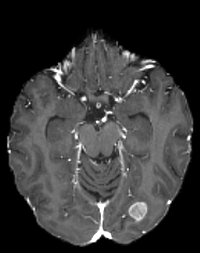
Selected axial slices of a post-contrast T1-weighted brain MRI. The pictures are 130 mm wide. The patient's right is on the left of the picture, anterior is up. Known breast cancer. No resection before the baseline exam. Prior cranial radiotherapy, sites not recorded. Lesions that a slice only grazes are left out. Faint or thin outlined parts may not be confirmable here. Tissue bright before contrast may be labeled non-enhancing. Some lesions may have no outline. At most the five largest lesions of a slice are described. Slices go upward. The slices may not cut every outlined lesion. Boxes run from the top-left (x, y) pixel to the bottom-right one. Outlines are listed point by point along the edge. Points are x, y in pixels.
Slice 1: Metastasis near the tentorium on the left, 15 × 13 mm.
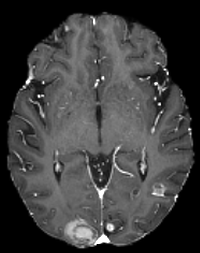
Slice 2: Metastatic lesion in the right occipital lobe, 23 × 17 mm; enhancing metastasis in the right frontal lobe, 5 mm; enhancing lesion in the paramedian occipital region, 8 × 6 mm; enhancing metastasis in the left temporo-occipital region, 11 × 11 mm.
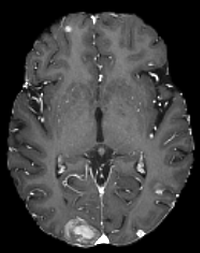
Slice 3: Lesion in the right occipital lobe, 25 × 18 mm; enhancing lesion in the right frontal lobe, 6 × 4 mm; enhancing metastasis in the left occipital lobe, 6 × 6 mm; enhancing lesion in the left temporo-occipital region, 8 × 6 mm.
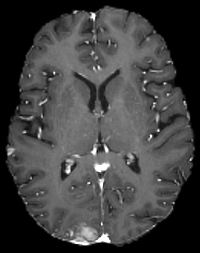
Slice 4: Enhancing nodule in the right temporal lobe, 7 × 5 mm; lesion in the right occipital lobe, 19 × 15 mm; lesion in the left frontal lobe, 4 mm, box (145, 36) to (150, 41).
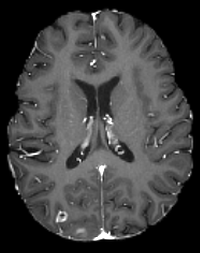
Slice 5: Enhancing lesion in the right parieto-occipital region, 10 × 8 mm; lesion in the right occipital lobe, 7 × 4 mm.
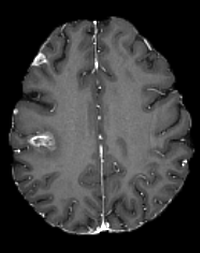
Slice 6: Enhancing metastasis in the right frontal region, 5 × 3 mm; enhancing mass in the right frontoparietal region, 19 × 13 mm; enhancing nodule in the right frontal lobe, 10 × 7 mm.
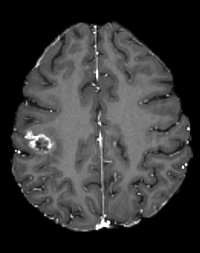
Slice 7: Enhancing mass in the right frontoparietal region, 21 × 14 mm; lesion in the right frontal lobe, 2 mm, box (86, 67) to (89, 69).
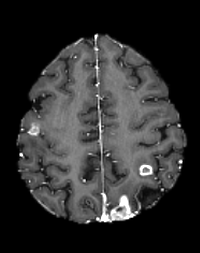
Slice 8: Enhancing nodule in the right frontal lobe, 10 × 9 mm; poorly enhancing lesion in the right parietal lobe, 3 mm, box (62, 205) to (64, 209); metastatic lesion in the left parieto-occipital region, 19 × 14 mm; enhancing lesion in the left parietal lobe, 11 × 9 mm.
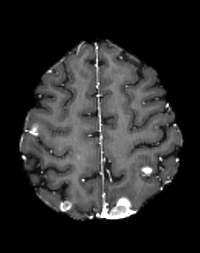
Slice 9: Enhancing nodule in the right frontal lobe, 9 × 8 mm; metastasis in the right parietal lobe, 9 × 8 mm; enhancing metastasis in the left parieto-occipital region, 17 × 13 mm; enhancing nodule in the left parietal lobe, 9 × 8 mm.
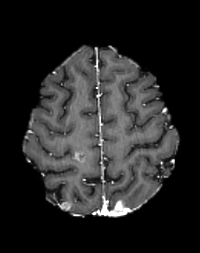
Slice 10: Enhancing metastasis in the right parietal lobe, 7 × 7 mm; enhancing metastasis in the right frontoparietal region, 9 × 7 mm; enhancing lesion in the left parieto-occipital region, 12 × 10 mm.
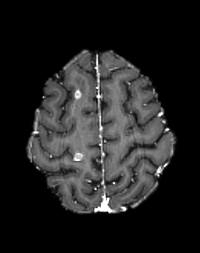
Slice 11: Enhancing lesion in the right frontoparietal region, 8 × 7 mm; metastasis in the right frontal lobe, 7 × 6 mm.
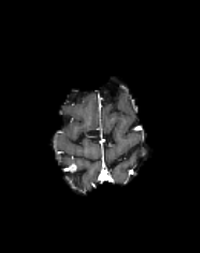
Slice 12: Enhancing nodule in the right frontoparietal region, 7 × 6 mm.
- Outlined metastases on these slices: 20.
- The largest by volume lies in the right occipital lobe and measures 25 × 18 mm.